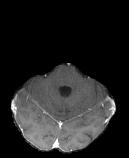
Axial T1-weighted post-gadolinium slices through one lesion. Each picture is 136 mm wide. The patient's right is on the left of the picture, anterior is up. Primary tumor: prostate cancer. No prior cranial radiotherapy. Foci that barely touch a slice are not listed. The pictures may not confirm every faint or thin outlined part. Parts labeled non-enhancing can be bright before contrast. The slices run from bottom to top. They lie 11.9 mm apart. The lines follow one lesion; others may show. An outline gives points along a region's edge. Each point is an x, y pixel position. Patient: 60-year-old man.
Slice 1: the lesion has no outline here.
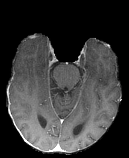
Slice 2: 74 mm long and up to 3 mm thick, (9, 103).
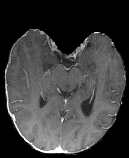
Slice 3: 122 mm from end to end in four parts, largest parts at (7, 65) and (13, 117) and outline (10, 51) (12, 51) (11, 53) (11, 61) (9, 61).
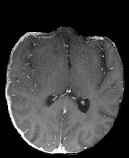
Slice 4: 128 mm long and up to 5 mm thick, (27, 34).
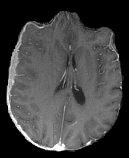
Slice 5: 137 mm long and up to 8 mm thick, outline (30, 21) (31, 24) (26, 26) (21, 38) (21, 46) (18, 52) (19, 63) (15, 70) (17, 75) (12, 82) (13, 86) (10, 91) (12, 96) (9, 97) (9, 101) (10, 108) (13, 116) (17, 120) (17, 123) (34, 142) (41, 146) (47, 147) (47, 150) (35, 146) (29, 140) (27, 141) (17, 129) (8, 113) (7, 86) (11, 56) (13, 49) (19, 40) (19, 34) (23, 30) (24, 25).
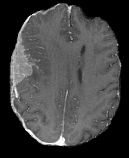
Slice 6: 151 mm from end to end in four parts, with a part labeled non-enhancing, largest parts at outline (31, 15) (21, 33) (21, 44) (24, 46) (24, 54) (28, 60) (35, 64) (33, 67) (33, 74) (26, 77) (23, 84) (19, 83) (12, 91) (10, 90) (13, 85) (13, 84) (10, 82) (11, 56) (17, 42) (18, 33) and (18, 90) and (40, 11).
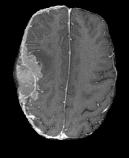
Slice 7: 141 mm long and up to 27 mm thick, with a part labeled non-enhancing, outline (57, 5) (61, 6) (49, 12) (45, 11) (33, 18) (27, 31) (25, 42) (27, 43) (27, 51) (35, 55) (42, 63) (40, 75) (43, 75) (38, 80) (40, 85) (37, 92) (38, 99) (25, 104) (25, 110) (35, 126) (49, 137) (45, 138) (33, 129) (19, 104) (16, 66) (17, 59) (21, 55) (22, 48) (20, 46) (24, 29) (32, 15) (40, 9).
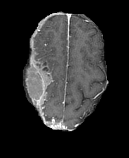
Slice 8: 123 mm long and up to 25 mm thick, with a part labeled non-enhancing, outline (52, 13) (58, 14) (50, 17) (38, 30) (33, 39) (33, 46) (37, 61) (41, 63) (49, 61) (49, 71) (53, 82) (45, 91) (49, 100) (41, 108) (46, 121) (59, 124) (56, 130) (43, 124) (43, 120) (29, 98) (25, 82) (26, 69) (30, 66) (31, 49) (29, 41) (38, 23).
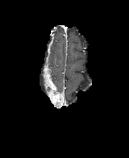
Slice 9: 82 mm long and up to 12 mm thick, outline (52, 32) (52, 33) (55, 34) (53, 43) (51, 46) (50, 50) (51, 53) (49, 56) (49, 68) (52, 70) (51, 73) (52, 83) (57, 87) (57, 91) (61, 93) (60, 100) (61, 108) (54, 107) (54, 105) (51, 103) (51, 101) (45, 91) (44, 86) (45, 80) (43, 78) (45, 73) (45, 72) (43, 69) (45, 67) (44, 67) (47, 61) (46, 58) (48, 55) (47, 50) (52, 39).
The images show a sheet-like enhancing lesion over the right frontoparietal region. It extends over 151 mm in the axial plane and 97 mm in height; volume 68 mL. The part labeled non-enhancing makes up 22% of its volume.